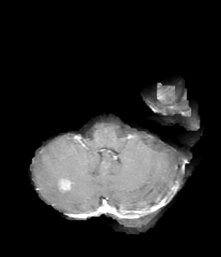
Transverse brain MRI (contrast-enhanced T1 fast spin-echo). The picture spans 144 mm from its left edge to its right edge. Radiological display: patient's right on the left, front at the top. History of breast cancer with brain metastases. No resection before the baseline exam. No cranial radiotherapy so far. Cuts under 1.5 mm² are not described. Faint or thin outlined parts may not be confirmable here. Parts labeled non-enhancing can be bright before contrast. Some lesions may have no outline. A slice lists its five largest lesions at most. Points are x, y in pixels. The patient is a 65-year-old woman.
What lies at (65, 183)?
An enhancing lesion, 11 × 10 mm, lies in the right cerebellar hemisphere.
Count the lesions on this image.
Two: 11 × 10 mm in the right cerebellar hemisphere and 3 mm in the left temporal lobe.
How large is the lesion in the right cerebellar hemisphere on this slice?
About 11 × 10 mm.